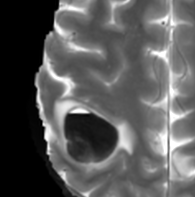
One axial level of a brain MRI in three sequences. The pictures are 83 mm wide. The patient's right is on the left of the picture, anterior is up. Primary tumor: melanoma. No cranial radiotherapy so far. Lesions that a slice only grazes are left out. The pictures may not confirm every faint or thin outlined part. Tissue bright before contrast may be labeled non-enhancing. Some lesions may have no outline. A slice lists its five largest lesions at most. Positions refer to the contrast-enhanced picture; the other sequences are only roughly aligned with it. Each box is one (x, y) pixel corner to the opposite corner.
T2-weighted image.
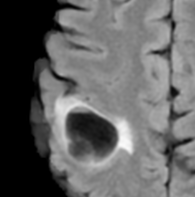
T2 FLAIR image.
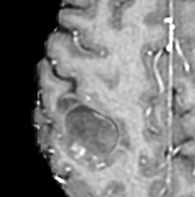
T1-weighted post-gadolinium image.
A ring-enhancing metastasis in the right frontoparietal region measures 27 × 23 mm. A rim of enhancement surrounds a non-enhancing core. Bright T2/FLAIR signal (edema) of 41 × 30 mm surrounds it. In the picture: box (64, 107) to (118, 163).